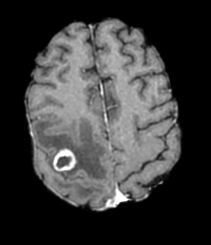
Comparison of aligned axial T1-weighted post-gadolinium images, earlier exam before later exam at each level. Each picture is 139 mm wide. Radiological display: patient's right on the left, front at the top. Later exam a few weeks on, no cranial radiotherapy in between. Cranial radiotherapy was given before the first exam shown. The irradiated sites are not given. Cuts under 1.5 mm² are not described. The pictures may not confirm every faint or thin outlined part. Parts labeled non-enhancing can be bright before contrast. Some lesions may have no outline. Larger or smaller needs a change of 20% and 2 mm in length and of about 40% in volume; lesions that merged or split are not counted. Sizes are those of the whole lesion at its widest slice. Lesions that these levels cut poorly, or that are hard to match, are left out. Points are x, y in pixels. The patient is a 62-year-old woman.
Level 1, earlier: lesion in the right frontoparietal region, 17 mm, (65, 159).
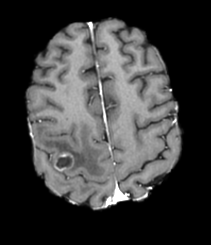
Level 1, later: the lesion in the right frontoparietal region measures 16 mm, previously 17 mm (volume 2.2 to 1.5 mL), (65, 161).
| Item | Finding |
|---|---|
| Outlined metastases | 1 earlier, 1 later |
| Their volume | 2.2 to 1.5 mL |